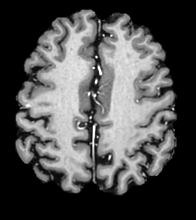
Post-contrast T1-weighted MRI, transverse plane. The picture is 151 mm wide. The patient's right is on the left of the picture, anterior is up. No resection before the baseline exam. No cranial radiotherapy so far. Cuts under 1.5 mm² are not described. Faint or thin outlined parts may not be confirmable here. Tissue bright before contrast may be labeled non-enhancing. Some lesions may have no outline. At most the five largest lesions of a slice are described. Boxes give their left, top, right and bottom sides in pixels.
{"lesion 1": "enhancing lesion in the right frontal lobe, 7 × 4 mm; box left=26, top=102, right=34, bottom=108"}